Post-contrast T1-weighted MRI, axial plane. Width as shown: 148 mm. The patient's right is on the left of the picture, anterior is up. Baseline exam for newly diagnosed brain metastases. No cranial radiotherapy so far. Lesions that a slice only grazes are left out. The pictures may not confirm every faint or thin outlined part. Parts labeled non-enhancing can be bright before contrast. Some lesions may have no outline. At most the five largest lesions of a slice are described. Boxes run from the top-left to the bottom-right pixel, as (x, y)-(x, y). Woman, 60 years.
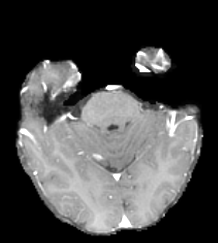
{"lesions on this slice": 2, "lesion 1": "metastatic lesion near the tentorium on the right, 9 × 5 mm, with a part labeled non-enhancing; box (91, 153)-(104, 160)", "lesion 2": "metastasis in the right parieto-occipital region, 7 × 6 mm, with a part labeled non-enhancing; box (98, 194)-(107, 201)"}